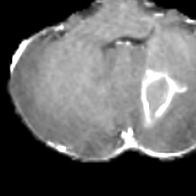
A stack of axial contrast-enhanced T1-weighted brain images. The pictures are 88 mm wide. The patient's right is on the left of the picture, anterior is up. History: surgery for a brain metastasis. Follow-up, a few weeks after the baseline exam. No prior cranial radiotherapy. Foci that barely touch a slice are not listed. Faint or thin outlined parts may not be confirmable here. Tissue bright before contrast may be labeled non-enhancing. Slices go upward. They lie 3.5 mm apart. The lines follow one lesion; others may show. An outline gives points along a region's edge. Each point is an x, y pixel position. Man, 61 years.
Slice 1: the lesion has no outline here.
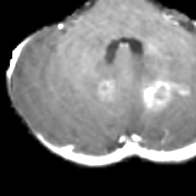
Slice 2: 12 × 11 mm, outline 102,79 110,79 116,82 117,92 115,102 101,102 95,96 95,87.
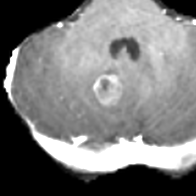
Slice 3: 15 × 14 mm, with a non-enhancing core, outline 103,75 116,75 121,78 122,97 115,105 104,105 95,98 92,88 95,80.
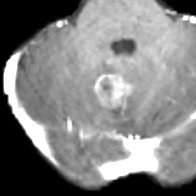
Slice 4: 18 × 16 mm, outline 100,75 122,75 135,87 120,108 104,108 95,98 94,83.
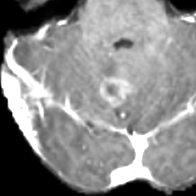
Slice 5: 16 × 16 mm, with a non-enhancing core, outline 105,76 122,76 133,86 133,92 127,95 120,108 107,108 98,96 98,82.
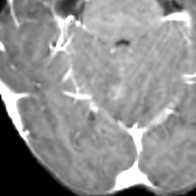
Slice 6: 7 × 6 mm, outline 112,87 122,88 122,97 115,102 111,98.
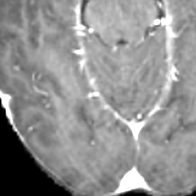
Slice 7: the lesion has no outline here.
{"lesion": "enhancing metastasis in the right cerebellar hemisphere", "size": "18 × 16 mm axial, 17 mm high, 2.2 mL", "non-enhancing core": "9%"}